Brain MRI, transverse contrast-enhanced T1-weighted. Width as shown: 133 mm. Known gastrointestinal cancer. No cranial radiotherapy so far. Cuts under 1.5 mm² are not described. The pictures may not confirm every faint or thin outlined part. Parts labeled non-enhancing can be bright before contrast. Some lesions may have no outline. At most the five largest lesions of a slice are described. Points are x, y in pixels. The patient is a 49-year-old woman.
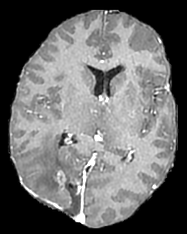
A resection cavity of 33 × 17 mm lies near the tentorium on the right. Position: (75, 200). Enhancing tissue at the cavity margin, 12 × 10 mm in two parts, lies in the right parieto-occipital region. Location in the picture: parts at (60, 171) and (59, 183). Enhancement along the surgical cavity, 6 × 4 mm, lies in the right parieto-occipital region. In the picture: (76, 180).